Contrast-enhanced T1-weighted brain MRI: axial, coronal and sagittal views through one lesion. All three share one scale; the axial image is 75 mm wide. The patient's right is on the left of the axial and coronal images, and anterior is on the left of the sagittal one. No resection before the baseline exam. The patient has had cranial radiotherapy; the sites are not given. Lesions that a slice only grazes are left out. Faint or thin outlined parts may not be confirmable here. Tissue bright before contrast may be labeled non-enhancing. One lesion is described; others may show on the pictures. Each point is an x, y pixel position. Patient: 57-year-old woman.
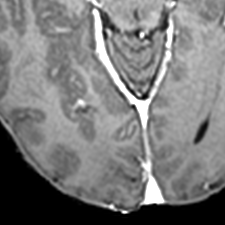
Axial: 5 × 3 mm, (81, 102).
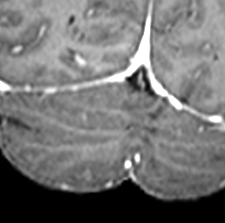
Coronal: 6 × 4 mm, (81, 62).
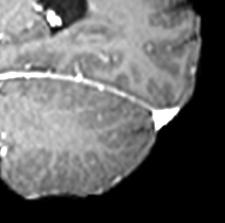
Sagittal: 4 mm, faint, (101, 55).
Findings: The images show a metastatic lesion in the right temporo-occipital region. It measures 8 × 4 mm in the axial plane and 5 mm in total height, with a volume of 0.04 mL.